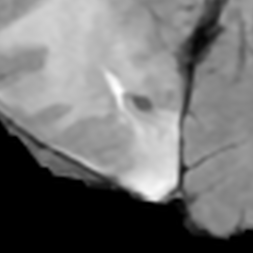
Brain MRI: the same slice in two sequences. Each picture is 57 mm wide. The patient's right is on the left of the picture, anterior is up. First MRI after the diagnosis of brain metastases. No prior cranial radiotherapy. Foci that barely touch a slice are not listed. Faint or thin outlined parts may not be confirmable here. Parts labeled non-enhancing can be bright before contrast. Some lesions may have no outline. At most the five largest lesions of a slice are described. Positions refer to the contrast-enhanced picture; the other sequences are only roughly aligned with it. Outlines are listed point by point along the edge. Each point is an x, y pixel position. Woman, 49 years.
T2 FLAIR image.
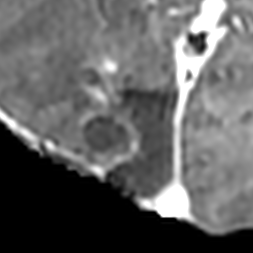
Post-contrast T1-weighted image.
Findings: Postoperative cavity near the tentorium on the right, 33 × 21 mm. T2/FLAIR-bright signal of 40 × 38 mm, edema or treatment change, borders it. Position: outline (101, 64) (117, 75) (172, 86) (177, 92) (177, 177) (155, 202) (118, 189) (108, 178) (108, 165) (123, 146) (123, 129) (92, 93) (92, 73). Enhancing tissue at the cavity margin, 6 × 4 mm, lies in the right parieto-occipital region. The bright signal around the cavity reaches it. Location in the picture: outline (100, 55) (110, 55) (117, 62) (117, 75) (106, 65) (96, 68).
Impression: Enhancement along the surgical cavity in the right parieto-occipital region.